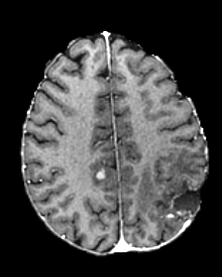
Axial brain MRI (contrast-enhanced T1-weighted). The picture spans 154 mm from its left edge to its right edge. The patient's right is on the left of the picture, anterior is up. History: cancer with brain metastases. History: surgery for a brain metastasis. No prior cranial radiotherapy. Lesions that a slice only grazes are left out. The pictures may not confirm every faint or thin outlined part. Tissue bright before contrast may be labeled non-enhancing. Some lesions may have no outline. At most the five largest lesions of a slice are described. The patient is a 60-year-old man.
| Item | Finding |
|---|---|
| Cavity | in the left parietal lobe, 26 × 18 mm |
| Lesion 1 | metastatic lesion in the right parietal lobe, 10 × 7 mm |
| Lesion 2 | enhancing tissue at the cavity margin in the left parieto-occipital region, 6 × 5 mm |
| Lesion 3 | enhancement along the surgical cavity in the left parieto-occipital region, 7 × 3 mm |